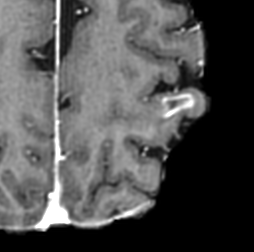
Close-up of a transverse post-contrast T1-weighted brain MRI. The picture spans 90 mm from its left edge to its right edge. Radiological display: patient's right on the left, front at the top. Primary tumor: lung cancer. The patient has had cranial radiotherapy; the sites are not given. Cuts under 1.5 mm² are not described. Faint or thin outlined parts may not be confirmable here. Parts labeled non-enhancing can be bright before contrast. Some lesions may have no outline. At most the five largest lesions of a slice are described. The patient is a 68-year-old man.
Findings: An enhancing lesion, 16 × 9 mm, lies in the left frontoparietal region. Its center does not enhance.
Impression: Enhancing metastasis in the left frontoparietal region.